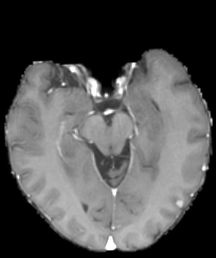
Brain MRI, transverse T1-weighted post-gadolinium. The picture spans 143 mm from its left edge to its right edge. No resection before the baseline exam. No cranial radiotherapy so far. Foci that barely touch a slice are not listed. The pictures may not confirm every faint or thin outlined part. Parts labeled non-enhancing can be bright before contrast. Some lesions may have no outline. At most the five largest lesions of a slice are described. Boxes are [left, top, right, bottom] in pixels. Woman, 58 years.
- There is an enhancing metastasis in the left occipital lobe, measuring 6 × 6 mm. In the picture: box [176, 200, 183, 208].